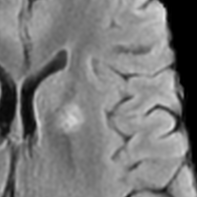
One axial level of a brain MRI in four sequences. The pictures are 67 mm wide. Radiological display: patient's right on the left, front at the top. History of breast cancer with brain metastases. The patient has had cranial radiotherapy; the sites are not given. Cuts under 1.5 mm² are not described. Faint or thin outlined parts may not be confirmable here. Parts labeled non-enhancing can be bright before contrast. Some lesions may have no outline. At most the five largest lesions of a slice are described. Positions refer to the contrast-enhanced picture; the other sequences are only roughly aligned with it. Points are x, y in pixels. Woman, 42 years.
T2 FLAIR image.
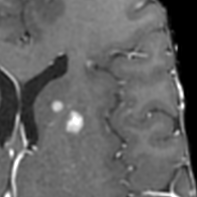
T1-weighted post-gadolinium image.
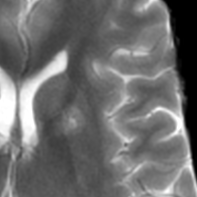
T2-weighted image.
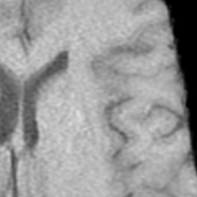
Unenhanced T1-weighted image.
An enhancing lesion, 5 × 5 mm, lies in the left deep gray matter. Surrounding edema measures 11 × 8 mm on this slice. In the picture: (57, 105). There is an enhancing metastasis in the left deep gray matter, measuring 8 × 7 mm. The same patch of bright signal touches it. Position: (75, 122). A poorly enhancing lesion in the left frontal lobe measures 3 mm. Position: (139, 3).